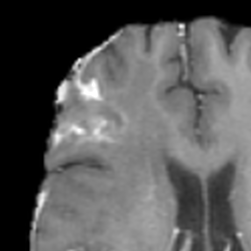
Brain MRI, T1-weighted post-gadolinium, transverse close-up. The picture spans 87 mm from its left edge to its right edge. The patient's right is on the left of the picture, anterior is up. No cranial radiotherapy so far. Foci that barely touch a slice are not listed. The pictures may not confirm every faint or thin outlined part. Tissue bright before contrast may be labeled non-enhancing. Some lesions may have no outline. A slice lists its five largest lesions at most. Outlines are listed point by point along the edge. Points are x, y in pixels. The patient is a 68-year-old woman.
There is a surgical cavity in the right frontal lobe, 25 × 15 mm on this slice. Position: outline 72,90 82,100 111,102 127,118 122,135 116,137 112,130 105,137 85,137 78,131 67,129 58,120 58,107. In the right frontal lobe there is enhancing tissue at the cavity margin, 27 × 24 mm in three parts. In the picture: parts at outline 60,122 64,123 67,128 80,131 85,136 114,137 115,141 112,145 105,143 81,143 76,137 73,136 69,141 62,141 53,145 52,131 57,128 and outline 75,80 97,80 103,94 102,100 87,102 80,100 74,91 and outline 88,116 101,116 103,119 102,122 88,121 86,118.